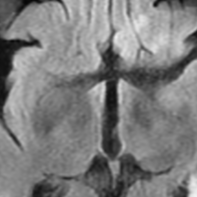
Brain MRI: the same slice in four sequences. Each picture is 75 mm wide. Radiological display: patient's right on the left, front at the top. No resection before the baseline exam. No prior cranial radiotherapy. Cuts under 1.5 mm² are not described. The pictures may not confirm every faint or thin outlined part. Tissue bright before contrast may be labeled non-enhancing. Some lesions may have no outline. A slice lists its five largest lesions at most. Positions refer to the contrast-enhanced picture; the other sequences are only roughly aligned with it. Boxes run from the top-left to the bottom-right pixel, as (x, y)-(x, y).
FLAIR image.
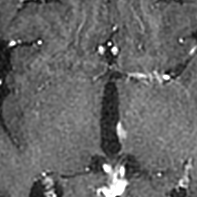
T1-weighted post-gadolinium image.
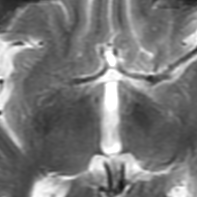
T2-weighted image.
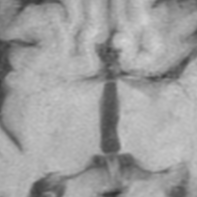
Pre-contrast T1-weighted image.
- A metastasis, 8 × 4 mm, lies near the midline. In the picture: box (117, 121)-(126, 142).